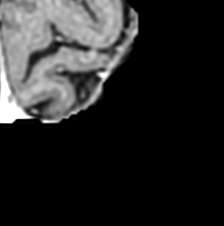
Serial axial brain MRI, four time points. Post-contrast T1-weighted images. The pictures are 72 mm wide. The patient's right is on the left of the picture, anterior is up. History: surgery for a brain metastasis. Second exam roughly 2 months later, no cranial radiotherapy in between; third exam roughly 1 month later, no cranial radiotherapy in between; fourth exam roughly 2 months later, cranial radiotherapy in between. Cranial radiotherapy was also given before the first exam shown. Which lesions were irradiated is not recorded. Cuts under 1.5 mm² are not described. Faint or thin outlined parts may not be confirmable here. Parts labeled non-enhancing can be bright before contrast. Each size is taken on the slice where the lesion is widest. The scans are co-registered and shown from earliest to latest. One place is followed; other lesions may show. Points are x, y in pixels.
First exam: 4 mm, 0.01 mL, (92, 53).
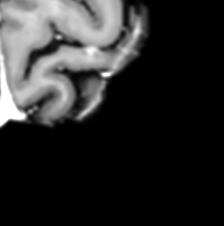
Second exam: 6 × 3 mm, 0.04 mL, (91, 50).
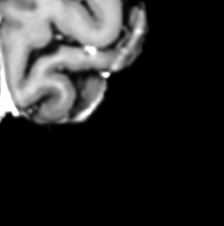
Third exam: 5 mm, 0.03 mL, (92, 48).
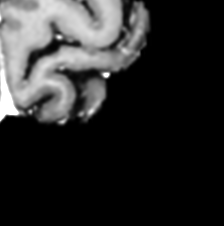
Fourth exam: no lesion outlined at this place.
Findings: Target: a lesion in the left frontoparietal region. On the second exam, it has grown from 4 to 6 mm. On the third exam, it measures 5 mm against 6 mm before (volume 0.04 to 0.03 mL). On the fourth exam, it is not outlined any more (5 mm before).
Impression: Lesion in the left frontoparietal region: no longer outlined.